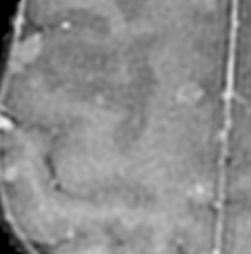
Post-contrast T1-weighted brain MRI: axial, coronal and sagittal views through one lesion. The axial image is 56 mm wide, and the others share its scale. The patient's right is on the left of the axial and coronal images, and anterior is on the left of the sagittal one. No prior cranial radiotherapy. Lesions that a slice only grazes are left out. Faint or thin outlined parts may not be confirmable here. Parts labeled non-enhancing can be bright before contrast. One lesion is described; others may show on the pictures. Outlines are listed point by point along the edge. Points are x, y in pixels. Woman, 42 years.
Axial: 6 × 6 mm, faint, outline 193,79 206,95 195,105 178,102 177,91.
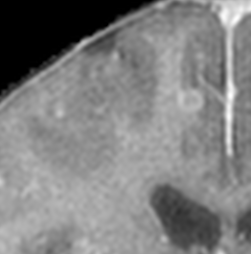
Coronal: 7 × 5 mm, faint, outline 178,93 198,93 206,105 189,113 177,104.
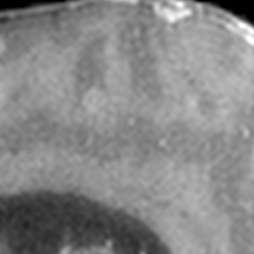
Sagittal: 6 × 4 mm, faint, outline 84,93 101,96 105,105 97,112 84,108 80,103.
There is a metastasis in the right cerebral hemisphere. It measures 6 × 6 mm in the axial plane and 4 mm in total height, with a volume of 0.06 mL.